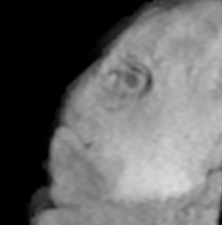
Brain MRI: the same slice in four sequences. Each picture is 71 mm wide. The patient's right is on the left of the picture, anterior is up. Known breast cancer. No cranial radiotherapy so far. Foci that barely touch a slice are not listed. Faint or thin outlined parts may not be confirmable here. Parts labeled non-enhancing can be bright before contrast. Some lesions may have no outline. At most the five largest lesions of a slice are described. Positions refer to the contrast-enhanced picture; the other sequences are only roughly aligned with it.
T2 FLAIR image.
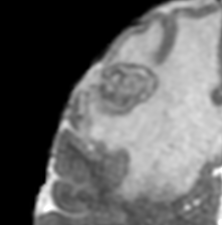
T2-weighted image.
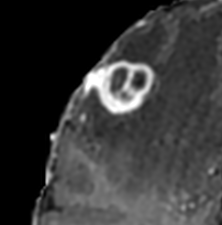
Contrast-enhanced T1-weighted image.
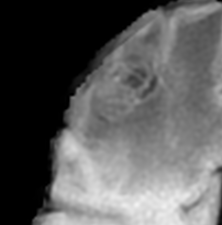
Pre-contrast T1-weighted image.
Findings: In the right frontal lobe there is an enhancing mass, 20 × 17 mm. It enhances as a rim around a non-enhancing center. Bright T2/FLAIR signal (edema) of 71 × 49 mm surrounds it.
Impression: Metastasis in the right frontal lobe.